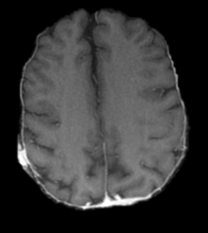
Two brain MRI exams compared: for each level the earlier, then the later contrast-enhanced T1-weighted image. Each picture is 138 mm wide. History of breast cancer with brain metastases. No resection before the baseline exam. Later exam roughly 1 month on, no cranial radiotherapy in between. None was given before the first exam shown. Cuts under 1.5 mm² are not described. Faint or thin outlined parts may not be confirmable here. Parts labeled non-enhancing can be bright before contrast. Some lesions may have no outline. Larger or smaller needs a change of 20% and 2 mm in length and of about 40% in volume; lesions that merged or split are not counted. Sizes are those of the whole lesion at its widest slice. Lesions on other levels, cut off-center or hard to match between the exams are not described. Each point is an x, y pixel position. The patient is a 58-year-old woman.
Level 1, earlier: lesion over the right parietal region, 20 mm, (22, 155).
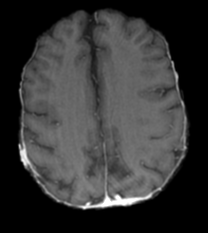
Level 1, later: the lesion over the right parietal region measures 18 mm against 20 mm before (volume 1.0 to 0.58 mL), (23, 152).
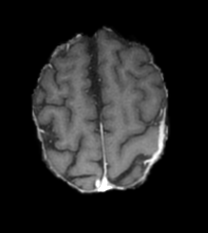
Level 2, earlier: lesion over the left frontoparietal region, 35 mm, (161, 140).
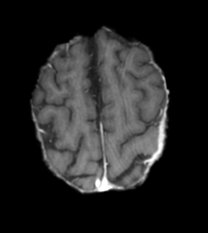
Level 2, later: the lesion over the left frontoparietal region measures 38 mm, previously 35 mm (volume 1.9 to 1.7 mL), (155, 157).
Outlined metastases on the whole exam: two earlier, two now. Their total volume went from 2.9 to 2.3 mL.